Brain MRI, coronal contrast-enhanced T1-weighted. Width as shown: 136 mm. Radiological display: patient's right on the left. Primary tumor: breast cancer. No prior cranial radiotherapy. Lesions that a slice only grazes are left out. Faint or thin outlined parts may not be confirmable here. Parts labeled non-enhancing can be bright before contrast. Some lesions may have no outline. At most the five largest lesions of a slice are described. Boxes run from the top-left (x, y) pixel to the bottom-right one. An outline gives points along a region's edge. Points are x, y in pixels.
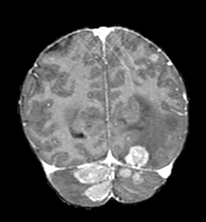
- This slice shows four metastases.
- In the right parietal lobe there is an enhancing lesion, 4 mm. Location in the picture: box (50, 57) to (55, 62).
- An enhancing mass in the right cerebellar hemisphere measures 29 × 24 mm. Location in the picture: outline 84,162 103,163 113,171 110,192 101,202 92,202 84,195 87,187 73,177 77,166.
- An enhancing mass near the tentorium on the left measures 26 × 20 mm. Location in the picture: outline 135,145 144,146 150,154 147,164 142,169 144,179 142,183 134,183 130,178 119,176 119,171 126,164 125,157 129,148.
- An enhancing metastasis, 7 × 6 mm, lies in the left parietal lobe. In the picture: outline 151,54 158,54 157,62 153,62 149,59.